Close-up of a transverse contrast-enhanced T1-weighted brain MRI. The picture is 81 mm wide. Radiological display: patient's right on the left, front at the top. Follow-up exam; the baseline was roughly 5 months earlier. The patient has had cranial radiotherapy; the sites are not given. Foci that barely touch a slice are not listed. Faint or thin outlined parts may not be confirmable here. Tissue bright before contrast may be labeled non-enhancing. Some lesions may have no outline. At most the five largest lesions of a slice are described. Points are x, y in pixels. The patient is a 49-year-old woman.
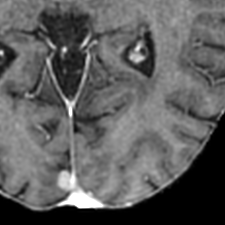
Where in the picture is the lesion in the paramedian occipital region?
(66, 181).
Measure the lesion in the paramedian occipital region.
About 8 × 7 mm.